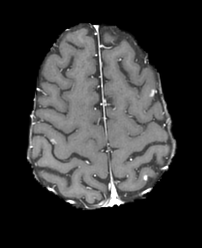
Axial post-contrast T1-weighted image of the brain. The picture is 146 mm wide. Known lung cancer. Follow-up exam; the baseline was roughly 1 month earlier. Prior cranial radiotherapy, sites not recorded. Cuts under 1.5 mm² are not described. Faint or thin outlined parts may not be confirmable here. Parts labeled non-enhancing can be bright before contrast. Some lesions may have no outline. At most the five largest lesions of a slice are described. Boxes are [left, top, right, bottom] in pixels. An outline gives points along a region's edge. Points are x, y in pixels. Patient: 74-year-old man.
- Three metastases lie at this level.
- An enhancing metastasis in the right frontoparietal region measures 5 mm. In the picture: box [50, 139, 56, 143].
- A metastasis, 5 mm, lies in the left parietal lobe. Position: box [143, 175, 148, 181].
- In the left frontal lobe there is an enhancing lesion, 7 × 4 mm. Position: outline 152,89 155,89 155,95 154,97 149,97.